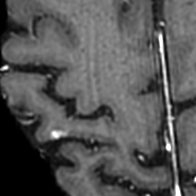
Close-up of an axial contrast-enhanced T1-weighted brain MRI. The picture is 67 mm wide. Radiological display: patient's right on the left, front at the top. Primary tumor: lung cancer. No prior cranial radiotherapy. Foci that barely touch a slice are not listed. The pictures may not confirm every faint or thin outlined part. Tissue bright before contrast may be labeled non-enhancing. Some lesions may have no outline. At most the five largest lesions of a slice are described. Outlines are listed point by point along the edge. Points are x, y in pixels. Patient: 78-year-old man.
{"lesion 1": "enhancing lesion in the right parietal lobe, 7 × 4 mm; outline 53,129 66,129 69,133 66,138 51,140 50,131"}